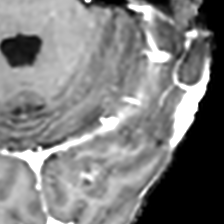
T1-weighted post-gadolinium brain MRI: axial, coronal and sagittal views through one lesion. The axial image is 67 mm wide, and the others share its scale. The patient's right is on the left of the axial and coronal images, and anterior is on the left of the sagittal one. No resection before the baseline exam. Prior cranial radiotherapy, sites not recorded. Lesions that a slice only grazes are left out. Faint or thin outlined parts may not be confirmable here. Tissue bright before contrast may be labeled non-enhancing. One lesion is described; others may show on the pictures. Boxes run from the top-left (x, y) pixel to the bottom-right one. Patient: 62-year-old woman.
Axial: 6 × 4 mm, box (81, 168) to (100, 181).
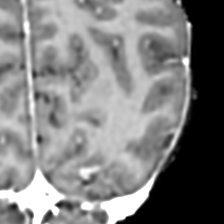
Coronal: 6 × 4 mm, box (81, 166) to (99, 179).
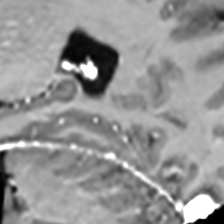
Sagittal: 5 mm, box (166, 167) to (181, 174).
There is enhancing tissue at the cavity margin near the tentorium on the left. It extends over 6 mm in the axial plane and 4 mm in height; volume 0.02 mL.